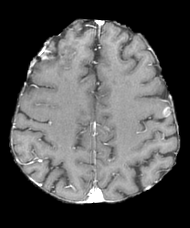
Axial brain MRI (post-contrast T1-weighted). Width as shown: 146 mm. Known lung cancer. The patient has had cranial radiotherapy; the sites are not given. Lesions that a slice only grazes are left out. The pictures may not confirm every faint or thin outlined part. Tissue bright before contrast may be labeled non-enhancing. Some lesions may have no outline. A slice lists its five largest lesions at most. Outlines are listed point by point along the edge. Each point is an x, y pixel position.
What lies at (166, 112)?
In the left frontoparietal region there is an enhancing lesion, 9 × 7 mm.
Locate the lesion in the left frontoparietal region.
Outline 165,107 170,107 170,110 172,112 168,118 164,118 162,115 162,111.